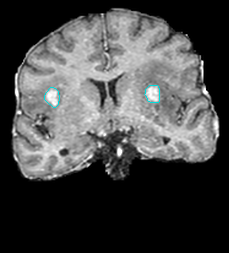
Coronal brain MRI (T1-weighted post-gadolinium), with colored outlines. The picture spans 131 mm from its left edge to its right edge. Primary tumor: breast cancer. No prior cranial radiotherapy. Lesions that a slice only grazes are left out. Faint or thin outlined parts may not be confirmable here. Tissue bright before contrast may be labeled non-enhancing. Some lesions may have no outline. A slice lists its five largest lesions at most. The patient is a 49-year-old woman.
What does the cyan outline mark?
In the right fronto-insular region there is a metastasis, 11 × 8 mm. A metastasis in the left subinsular region measures 11 × 9 mm.